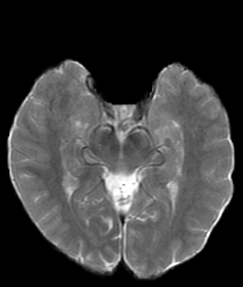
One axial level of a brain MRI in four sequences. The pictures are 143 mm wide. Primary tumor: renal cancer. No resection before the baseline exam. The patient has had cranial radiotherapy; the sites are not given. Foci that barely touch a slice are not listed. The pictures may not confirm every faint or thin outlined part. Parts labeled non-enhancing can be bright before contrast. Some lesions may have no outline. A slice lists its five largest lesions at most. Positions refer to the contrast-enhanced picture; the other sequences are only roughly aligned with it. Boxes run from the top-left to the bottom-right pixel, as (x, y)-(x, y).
T2-weighted image.
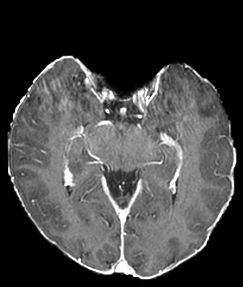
Post-contrast T1-weighted image.
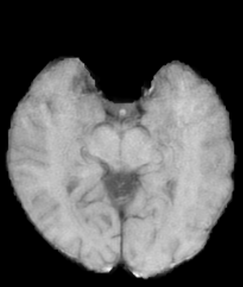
Unenhanced T1-weighted image.
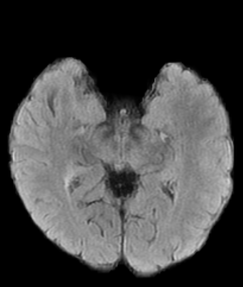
T2 FLAIR image.
In the left cerebral hemisphere there is an enhancing metastasis, 11 × 6 mm. Location in the picture: box (159, 133)-(175, 146).